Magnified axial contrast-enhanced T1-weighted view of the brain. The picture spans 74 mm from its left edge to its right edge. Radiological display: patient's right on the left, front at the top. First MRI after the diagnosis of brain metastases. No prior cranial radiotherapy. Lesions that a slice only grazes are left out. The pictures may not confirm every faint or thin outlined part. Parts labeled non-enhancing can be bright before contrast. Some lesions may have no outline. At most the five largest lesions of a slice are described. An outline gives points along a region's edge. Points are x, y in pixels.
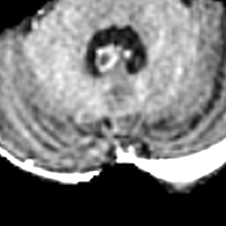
- There is an enhancing nodule in the cerebellum near the midline, measuring 11 × 8 mm. Its center does not enhance. In the picture: outline 110,44 121,47 121,58 115,62 113,68 107,72 100,72 95,64 95,52 101,46.